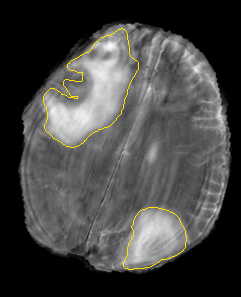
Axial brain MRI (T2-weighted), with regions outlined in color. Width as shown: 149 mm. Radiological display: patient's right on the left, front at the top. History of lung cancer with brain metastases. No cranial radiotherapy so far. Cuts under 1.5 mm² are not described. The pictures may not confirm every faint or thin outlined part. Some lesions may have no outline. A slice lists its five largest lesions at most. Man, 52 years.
Yellow: T2-bright signal (edema or treatment change).